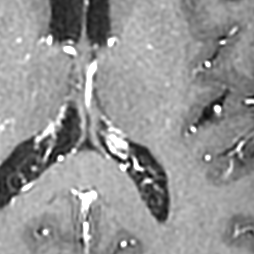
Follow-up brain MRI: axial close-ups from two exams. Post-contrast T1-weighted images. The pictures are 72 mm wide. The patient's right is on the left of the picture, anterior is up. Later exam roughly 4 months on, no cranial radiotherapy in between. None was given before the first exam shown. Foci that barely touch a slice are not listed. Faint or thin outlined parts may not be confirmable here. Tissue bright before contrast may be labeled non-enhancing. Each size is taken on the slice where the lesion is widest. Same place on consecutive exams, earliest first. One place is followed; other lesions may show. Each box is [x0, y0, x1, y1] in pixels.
First exam: no lesion outlined at this place.
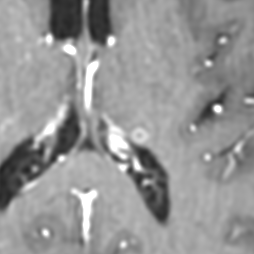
Second exam: 6 × 5 mm, 0.07 mL, faint, box [131, 128, 150, 146].
A metastasis in the left deep gray matter is followed. On the second exam, it was not there before and measures 6 mm.